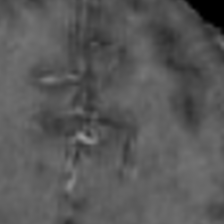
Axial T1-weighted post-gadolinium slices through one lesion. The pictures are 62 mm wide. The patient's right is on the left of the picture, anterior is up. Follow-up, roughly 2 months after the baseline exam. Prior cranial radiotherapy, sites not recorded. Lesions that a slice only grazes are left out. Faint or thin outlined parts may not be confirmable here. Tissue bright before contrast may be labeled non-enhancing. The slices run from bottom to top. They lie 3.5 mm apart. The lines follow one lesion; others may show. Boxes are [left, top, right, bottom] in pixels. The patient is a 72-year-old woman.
Slice 1: the lesion has no outline here.
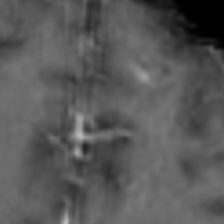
Slice 2: 10 × 6 mm, faint, box [129, 63, 162, 86].
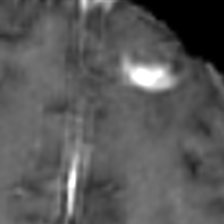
Slice 3: 17 × 10 mm, box [119, 55, 177, 93].
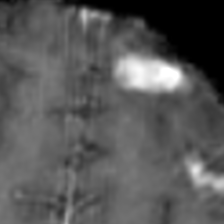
Slice 4: 24 × 13 mm, box [111, 50, 193, 96].
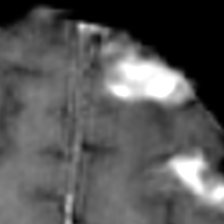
Slice 5: 29 × 16 mm, box [101, 37, 195, 106].
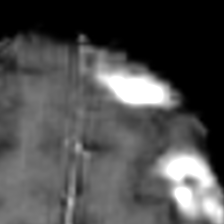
Slice 6: 27 × 14 mm, box [91, 50, 180, 111].
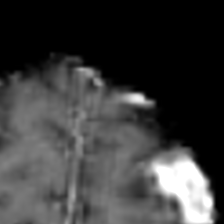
Slice 7: 9 × 4 mm, box [119, 93, 150, 104].
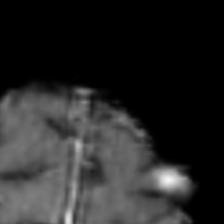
Slice 8: the lesion has no outline here.
{"lesion": "metastasis in the left frontal lobe", "size": "29 × 16 mm axial, 20 mm high, 3.0 mL"}